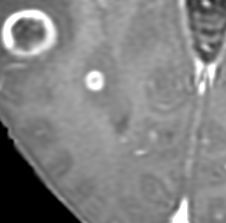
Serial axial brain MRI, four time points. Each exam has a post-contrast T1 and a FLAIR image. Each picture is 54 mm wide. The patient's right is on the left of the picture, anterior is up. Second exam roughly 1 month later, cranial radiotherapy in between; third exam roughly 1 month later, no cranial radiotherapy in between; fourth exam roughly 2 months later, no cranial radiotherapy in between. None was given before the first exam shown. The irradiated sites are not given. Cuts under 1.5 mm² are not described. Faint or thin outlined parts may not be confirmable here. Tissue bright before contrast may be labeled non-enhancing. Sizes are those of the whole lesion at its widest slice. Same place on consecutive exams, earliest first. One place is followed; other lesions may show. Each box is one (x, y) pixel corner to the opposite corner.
First exam: 6 × 6 mm, 0.10 mL, box (84, 69) to (104, 93).
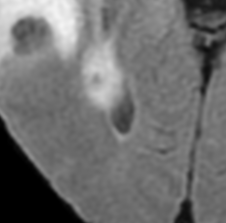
First exam, FLAIR: edema 17 × 10 mm at this level, 0.88 mL in all.
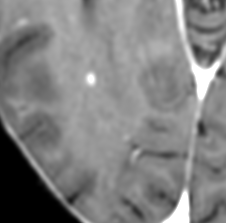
Second exam: 4 mm, 0.02 mL, box (84, 72) to (96, 87).
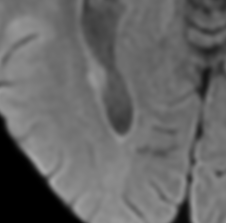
Second exam, FLAIR: no edema outlined at this level.
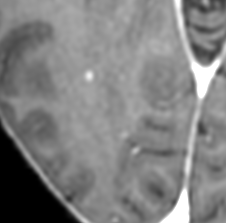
Third exam: 4 mm, 0.02 mL, box (84, 72) to (96, 84).
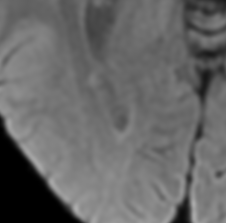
Third exam, FLAIR: no edema outlined at this level.
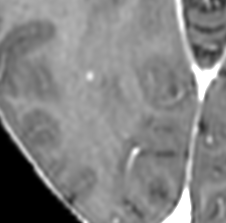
Fourth exam: 3 mm, 0.02 mL, box (87, 72) to (96, 83).
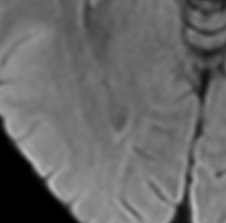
Fourth exam, FLAIR: no edema outlined at this level.
- Target: a lesion in the right temporo-occipital region.
- On the second exam, it decreased from 6 to 4 mm.
- On the third exam, it measures 4 mm against 4 mm before (volume 0.02 to 0.02 mL).
- On the fourth exam, it measures 3 mm against 4 mm before (volume 0.02 to 0.02 mL).
- Over the same time the edema decreased from 0.88 to 0.002 mL.